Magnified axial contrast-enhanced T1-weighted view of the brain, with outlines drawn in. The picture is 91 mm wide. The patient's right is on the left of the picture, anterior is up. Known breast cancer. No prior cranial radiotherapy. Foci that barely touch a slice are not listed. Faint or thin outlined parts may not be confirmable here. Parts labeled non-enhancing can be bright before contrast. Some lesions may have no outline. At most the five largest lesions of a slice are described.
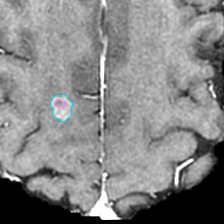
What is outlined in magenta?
The non-enhancing core, 4 mm.
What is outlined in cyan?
An enhancing lesion in the right frontal lobe measures 11 × 9 mm. A non-enhancing core lies within it.